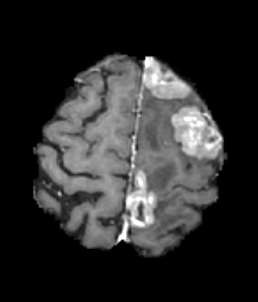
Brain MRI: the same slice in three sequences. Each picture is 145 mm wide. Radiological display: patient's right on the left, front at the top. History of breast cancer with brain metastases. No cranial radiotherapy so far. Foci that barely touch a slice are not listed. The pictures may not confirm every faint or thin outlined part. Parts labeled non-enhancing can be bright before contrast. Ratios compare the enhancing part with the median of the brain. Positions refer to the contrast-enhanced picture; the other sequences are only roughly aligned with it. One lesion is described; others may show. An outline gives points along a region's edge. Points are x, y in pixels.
T1-weighted post-gadolinium image.
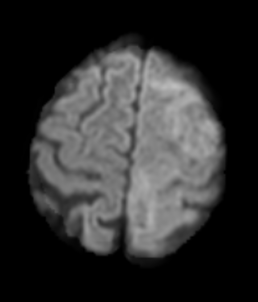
Diffusion-weighted image.
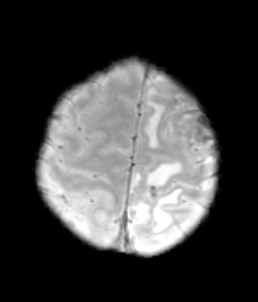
Susceptibility-weighted image.
In the left frontal lobe there is a metastasis, 35 × 25 mm. It is partly non-enhancing. Position: outline 183,107 199,108 219,131 222,146 215,158 199,159 180,150 170,118.